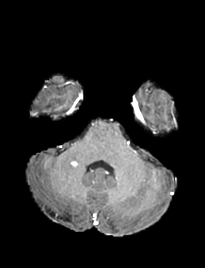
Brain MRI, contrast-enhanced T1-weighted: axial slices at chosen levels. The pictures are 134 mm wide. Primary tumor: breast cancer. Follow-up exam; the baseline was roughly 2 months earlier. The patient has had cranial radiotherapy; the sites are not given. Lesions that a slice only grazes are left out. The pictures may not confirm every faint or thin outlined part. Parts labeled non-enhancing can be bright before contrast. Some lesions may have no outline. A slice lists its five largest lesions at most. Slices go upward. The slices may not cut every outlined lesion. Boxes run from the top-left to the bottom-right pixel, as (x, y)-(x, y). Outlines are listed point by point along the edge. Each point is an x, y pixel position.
Slice 1: Metastasis in the right cerebellar hemisphere, 6 × 5 mm, box (70, 161)-(79, 168).
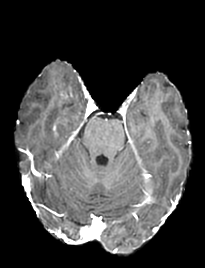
Slice 2: Enhancing metastasis in the right temporal lobe, 5 mm, box (52, 124)-(57, 131).
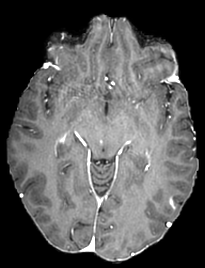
Slice 3: Metastasis near the midline, 5 mm, box (99, 139)-(105, 145); metastasis in the left temporal lobe, 10 × 5 mm, box (169, 196)-(178, 210).
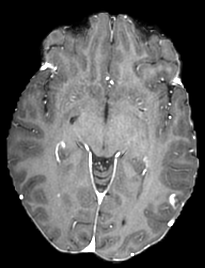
Slice 4: Enhancing nodule in the right cerebral hemisphere, 4 mm, box (57, 193)-(61, 198); enhancing lesion in the left temporal lobe, 11 × 8 mm, box (169, 193)-(181, 210).
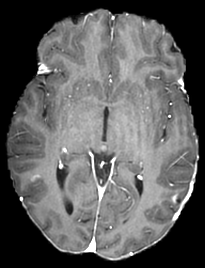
Slice 5: Enhancing metastasis in the right temporal lobe, 7 × 4 mm, box (31, 174)-(41, 182); enhancing metastasis in the left temporal lobe, 9 × 8 mm, box (172, 193)-(184, 207).
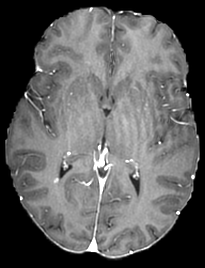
Slice 6: Enhancing lesion in the right cerebral hemisphere, 4 mm, box (53, 177)-(59, 183).
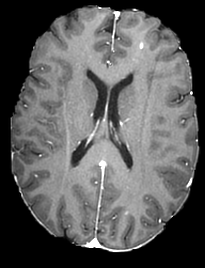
Slice 7: Enhancing metastasis in the left parieto-occipital region, 3 mm, box (124, 211)-(128, 215); metastasis in the left frontal lobe, 5 mm, box (139, 42)-(144, 49).
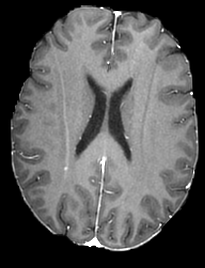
Slice 8: Enhancing metastasis in the right parietal lobe, 4 mm, box (63, 168)-(68, 171).
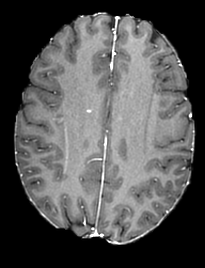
Slice 9: Lesion in the right frontal lobe, 9 × 5 mm, box (51, 117)-(64, 124); metastasis in the right frontal lobe, 4 mm, box (86, 109)-(92, 113).
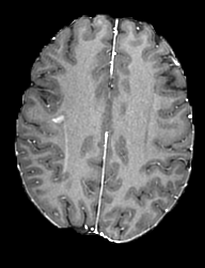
Slice 10: Enhancing metastasis in the right frontal lobe, 9 × 6 mm, box (52, 115)-(64, 124).
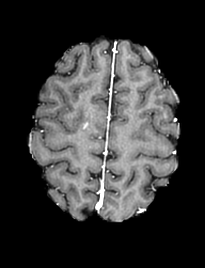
Slice 11: Enhancing lesion in the right frontal lobe, 6 × 4 mm, box (83, 122)-(89, 129).
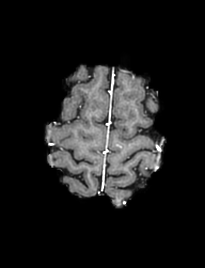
Slice 12: Metastatic lesion in the left cerebral hemisphere, 4 mm, box (116, 144)-(122, 148).
{"metastases on these slices": 14, "largest by volume": "11 × 8 mm in the left temporal lobe"}